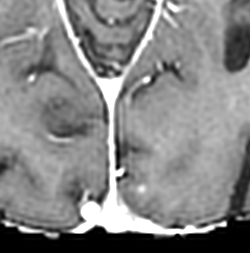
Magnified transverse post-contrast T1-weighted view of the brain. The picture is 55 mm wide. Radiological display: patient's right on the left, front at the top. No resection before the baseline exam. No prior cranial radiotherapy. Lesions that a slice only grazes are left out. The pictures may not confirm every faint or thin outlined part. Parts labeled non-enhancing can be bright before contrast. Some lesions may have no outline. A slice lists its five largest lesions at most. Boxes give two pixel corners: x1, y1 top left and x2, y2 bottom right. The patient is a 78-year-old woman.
In the paramedian occipital region there is a metastasis, 2 mm. Position: box x1=138 y1=184 x2=145 y2=195.